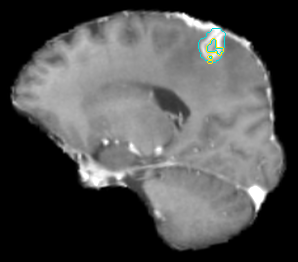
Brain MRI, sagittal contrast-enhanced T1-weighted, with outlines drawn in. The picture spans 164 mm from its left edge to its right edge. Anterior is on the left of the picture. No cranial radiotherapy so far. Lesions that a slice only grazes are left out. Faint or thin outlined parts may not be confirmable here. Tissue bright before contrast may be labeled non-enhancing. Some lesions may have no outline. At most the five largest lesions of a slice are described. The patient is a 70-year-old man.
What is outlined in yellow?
Postoperative cavity in the right frontoparietal region, 10 × 8 mm.
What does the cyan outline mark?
Enhancing tissue at the cavity margin in the right frontoparietal region measures 19 mm long and up to 6 mm thick.